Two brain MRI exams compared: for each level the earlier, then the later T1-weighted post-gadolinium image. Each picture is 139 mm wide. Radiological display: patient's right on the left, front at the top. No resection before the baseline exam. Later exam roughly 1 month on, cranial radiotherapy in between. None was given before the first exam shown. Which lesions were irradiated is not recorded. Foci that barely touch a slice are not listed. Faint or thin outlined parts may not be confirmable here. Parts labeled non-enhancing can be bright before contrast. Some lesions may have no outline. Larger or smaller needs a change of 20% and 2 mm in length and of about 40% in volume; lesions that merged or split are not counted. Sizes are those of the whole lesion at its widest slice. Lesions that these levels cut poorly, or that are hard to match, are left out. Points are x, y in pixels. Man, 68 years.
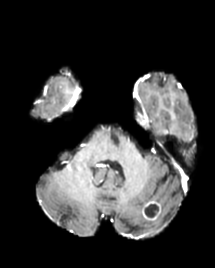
Level 1, earlier: lesion in the left cerebellar hemisphere, 15 mm, (151, 210).
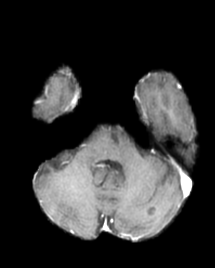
Level 1, later: the lesion in the left cerebellar hemisphere has no outline now; it measured 15 mm.
Findings: Outlined metastases on the whole exam: one earlier, none now. Their total volume went from 1.0 to 0 mL. Among the lesions described: one no longer outlined.
Impression: Lesion in the left cerebellar hemisphere: no longer outlined.